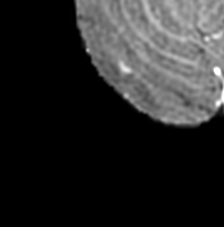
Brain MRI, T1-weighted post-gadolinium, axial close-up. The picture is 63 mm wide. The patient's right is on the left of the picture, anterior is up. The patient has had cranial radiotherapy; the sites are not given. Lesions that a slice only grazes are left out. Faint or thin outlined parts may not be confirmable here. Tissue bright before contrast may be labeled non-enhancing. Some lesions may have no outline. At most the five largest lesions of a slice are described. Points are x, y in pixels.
Findings: In the right cerebellar hemisphere there is an enhancing nodule, 4 mm. Location in the picture: (122, 67).
Impression: Enhancing lesion in the right cerebellar hemisphere.